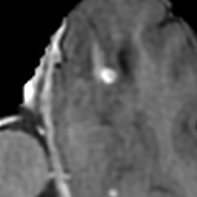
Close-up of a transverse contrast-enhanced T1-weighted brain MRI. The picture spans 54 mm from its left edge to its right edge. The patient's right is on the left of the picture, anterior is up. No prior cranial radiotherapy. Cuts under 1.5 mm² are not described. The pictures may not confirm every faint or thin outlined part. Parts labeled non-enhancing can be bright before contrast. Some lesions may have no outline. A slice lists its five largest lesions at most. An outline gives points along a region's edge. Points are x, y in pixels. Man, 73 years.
A metastasis, 6 × 5 mm, lies in the left temporal lobe. In the picture: outline 102,68 115,68 119,80 107,86 99,80.